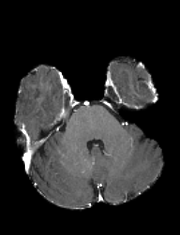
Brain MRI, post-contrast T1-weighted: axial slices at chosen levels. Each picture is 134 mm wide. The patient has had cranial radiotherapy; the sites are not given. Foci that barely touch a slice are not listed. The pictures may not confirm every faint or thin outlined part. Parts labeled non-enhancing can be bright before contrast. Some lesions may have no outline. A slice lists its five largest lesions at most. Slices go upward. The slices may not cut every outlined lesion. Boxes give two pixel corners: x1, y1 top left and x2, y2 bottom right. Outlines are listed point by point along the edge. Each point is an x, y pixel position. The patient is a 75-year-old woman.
Slice 1: Sheet-like enhancing lesion over the left temporal region, 16 mm long and up to 5 mm thick, outline 151,75 151,79 153,82 153,84 157,89 157,93 158,95 157,96 154,96 154,95 151,93 150,89 147,87 147,81 148,78 150,77.
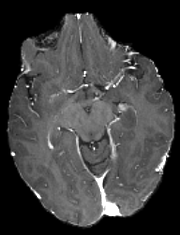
Slice 2: No metastasis is outlined at this level.
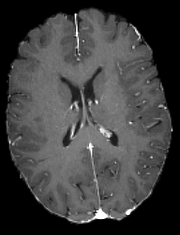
Slice 3: No metastasis recorded here.
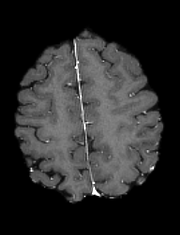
Slice 4: No metastasis recorded here.
A single metastasis is outlined over the left temporal region: 16 × 7 mm, 0.48 mL.